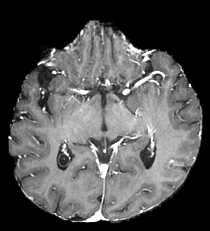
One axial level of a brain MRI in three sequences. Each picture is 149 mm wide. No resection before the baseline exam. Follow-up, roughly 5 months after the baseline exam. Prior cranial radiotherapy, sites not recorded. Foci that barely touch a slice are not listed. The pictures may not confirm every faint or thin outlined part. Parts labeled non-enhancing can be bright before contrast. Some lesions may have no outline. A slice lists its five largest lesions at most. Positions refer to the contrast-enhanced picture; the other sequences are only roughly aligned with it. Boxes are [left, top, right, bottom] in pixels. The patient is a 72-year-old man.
Post-contrast T1-weighted image.
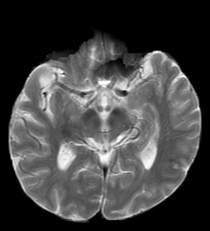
T2-weighted image.
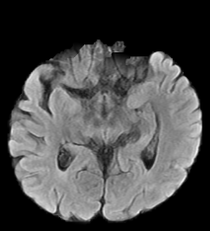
T2 FLAIR image.
Findings: In the left temporoparietal region there is a lesion, 13 × 8 mm. It is faint on this slice. In the picture: box [168, 160, 185, 169].
Impression: Poorly enhancing lesion in the left temporoparietal region.